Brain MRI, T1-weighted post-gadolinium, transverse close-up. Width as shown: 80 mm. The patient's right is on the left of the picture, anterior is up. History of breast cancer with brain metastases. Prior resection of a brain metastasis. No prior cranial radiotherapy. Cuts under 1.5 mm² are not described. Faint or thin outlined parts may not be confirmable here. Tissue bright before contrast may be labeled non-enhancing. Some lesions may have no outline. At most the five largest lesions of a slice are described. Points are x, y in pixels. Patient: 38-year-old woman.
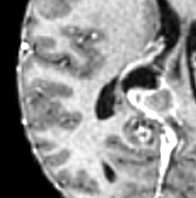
- Postoperative cavity in the right cerebral hemisphere, 30 × 19 mm. Position: parts at (143, 88) and (132, 138).
- Enhancing tissue at the cavity margin in the right parieto-occipital region measures 12 × 9 mm. In the picture: (143, 133).